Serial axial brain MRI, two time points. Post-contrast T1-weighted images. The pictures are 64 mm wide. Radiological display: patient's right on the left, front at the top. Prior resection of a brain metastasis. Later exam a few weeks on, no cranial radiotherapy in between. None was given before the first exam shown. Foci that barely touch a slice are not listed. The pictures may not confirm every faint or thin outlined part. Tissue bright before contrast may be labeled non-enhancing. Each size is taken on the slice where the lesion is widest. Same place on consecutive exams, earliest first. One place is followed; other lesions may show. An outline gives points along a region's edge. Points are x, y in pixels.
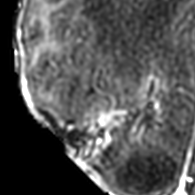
First exam: 35 × 22 mm, 2.4 mL, largest parts at outline 111,105 124,106 128,109 128,117 123,126 96,132 90,132 88,127 83,127 83,122 88,120 85,114 90,109 95,107 99,111 104,106 and outline 142,127 146,127 146,130 143,132 143,138 140,141 136,141 133,144 129,144 128,137 130,134 130,129 136,128 137,131 135,134 136,135 and outline 153,65 164,74 167,83 167,90 160,94 160,122 156,121 151,104 147,101 141,106 134,95 134,86.
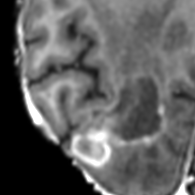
Second exam: 31 × 22 mm, 1.5 mL in two parts, parts at outline 92,124 97,124 95,128 97,130 106,130 110,136 119,139 124,145 115,152 108,163 98,167 87,165 74,151 70,150 72,135 and outline 147,136 150,136 151,137 151,141 149,143 147,143 146,144 141,144 140,145 134,145 134,143 139,143 141,141 141,139 and outline 160,105 167,109 164,116 157,113.
Enhancing tissue at the cavity margin in the right parietal lobe is followed. On the second exam, it has a volume of 1.5 mL, previously 2.4 mL.